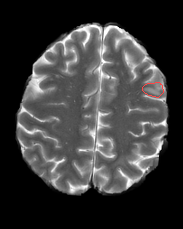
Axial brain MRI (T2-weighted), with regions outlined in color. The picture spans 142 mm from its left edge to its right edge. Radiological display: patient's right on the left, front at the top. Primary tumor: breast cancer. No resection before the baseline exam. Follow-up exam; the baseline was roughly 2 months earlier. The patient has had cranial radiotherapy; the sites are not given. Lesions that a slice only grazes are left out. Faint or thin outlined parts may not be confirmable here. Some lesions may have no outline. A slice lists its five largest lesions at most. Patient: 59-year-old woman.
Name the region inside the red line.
T2-bright signal (edema or treatment change), covering 1.2 cm² of this slice.